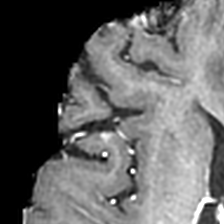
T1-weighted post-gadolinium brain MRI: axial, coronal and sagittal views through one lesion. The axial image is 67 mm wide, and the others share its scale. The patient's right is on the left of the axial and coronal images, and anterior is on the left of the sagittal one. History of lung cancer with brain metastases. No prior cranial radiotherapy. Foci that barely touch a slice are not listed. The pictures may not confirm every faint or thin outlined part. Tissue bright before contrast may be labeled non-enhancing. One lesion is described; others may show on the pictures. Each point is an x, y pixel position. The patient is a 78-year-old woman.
Axial: 5 mm, (106, 136).
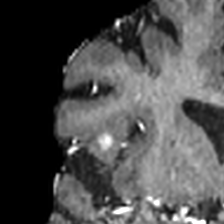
Coronal: 6 × 5 mm, (105, 141).
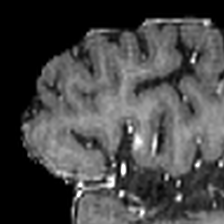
Sagittal: 5 × 4 mm, (137, 144).
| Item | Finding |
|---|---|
| Lesion | enhancing nodule in the right frontal lobe |
| Size | 5 mm axial, 5 mm high, 0.04 mL |